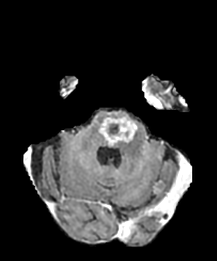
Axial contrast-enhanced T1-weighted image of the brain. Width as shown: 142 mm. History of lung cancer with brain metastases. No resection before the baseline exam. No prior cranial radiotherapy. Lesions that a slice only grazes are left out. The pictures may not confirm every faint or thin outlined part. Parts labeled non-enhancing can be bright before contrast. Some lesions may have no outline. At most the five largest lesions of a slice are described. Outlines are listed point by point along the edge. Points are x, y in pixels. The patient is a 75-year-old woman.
Two metastases lie at this level. In the brainstem there is an enhancing lesion, 26 × 21 mm. It is partly non-enhancing. Location in the picture: outline (106, 116) (116, 118) (127, 116) (135, 121) (138, 128) (134, 139) (129, 143) (120, 141) (110, 147) (98, 131). In the left cerebellar hemisphere there is an enhancing metastasis, 11 × 8 mm. Location in the picture: outline (159, 179) (162, 179) (167, 187) (160, 194) (153, 194) (153, 185).